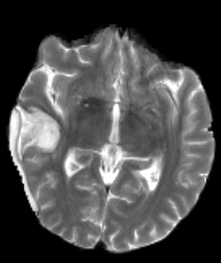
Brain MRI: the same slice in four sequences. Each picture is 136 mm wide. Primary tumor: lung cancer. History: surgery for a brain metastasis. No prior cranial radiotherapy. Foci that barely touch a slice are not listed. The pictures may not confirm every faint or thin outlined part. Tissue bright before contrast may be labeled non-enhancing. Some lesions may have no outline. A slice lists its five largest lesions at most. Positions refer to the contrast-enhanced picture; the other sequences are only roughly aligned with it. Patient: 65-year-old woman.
T2-weighted image.
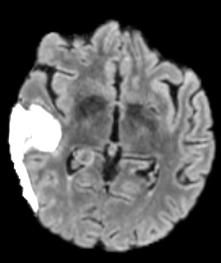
T2 FLAIR image.
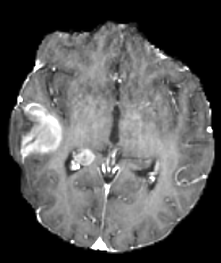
Post-contrast T1-weighted image.
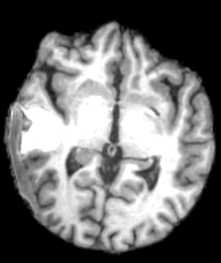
Pre-contrast T1-weighted image.
A resection cavity of 36 × 30 mm lies in the right cerebral hemisphere. T2/FLAIR-bright signal of 15 × 6 mm, edema or treatment change, borders it. A metastasis, 16 × 11 mm, lies in the right cerebral hemisphere.